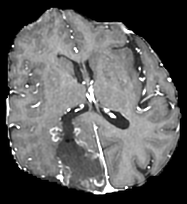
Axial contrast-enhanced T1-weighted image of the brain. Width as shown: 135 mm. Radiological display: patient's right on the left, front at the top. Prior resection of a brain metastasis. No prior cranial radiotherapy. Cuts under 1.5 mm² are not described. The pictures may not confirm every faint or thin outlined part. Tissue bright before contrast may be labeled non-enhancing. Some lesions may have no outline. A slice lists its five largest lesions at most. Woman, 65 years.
There is a surgical cavity in the right parieto-occipital region, 51 × 32 mm on this slice. Enhancing tissue at the cavity margin, 56 × 11 mm in two parts, lies in the right frontoparietal region. In the right cerebral hemisphere there is enhancing tissue at the cavity margin, 7 × 7 mm.